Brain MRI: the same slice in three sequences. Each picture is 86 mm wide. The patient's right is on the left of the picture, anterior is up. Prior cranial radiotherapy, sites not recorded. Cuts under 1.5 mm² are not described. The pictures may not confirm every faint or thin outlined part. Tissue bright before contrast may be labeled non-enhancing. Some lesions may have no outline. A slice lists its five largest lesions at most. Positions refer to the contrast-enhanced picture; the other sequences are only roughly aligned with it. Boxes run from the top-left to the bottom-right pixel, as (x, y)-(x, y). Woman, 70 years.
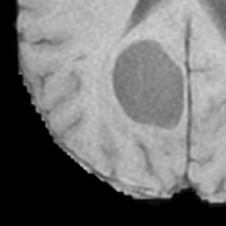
Unenhanced T1-weighted image.
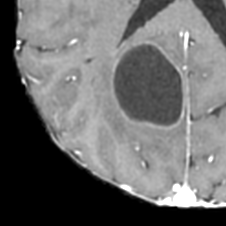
Post-contrast T1-weighted image.
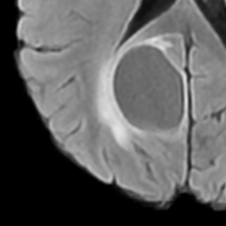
FLAIR image.
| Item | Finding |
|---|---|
| Lesion 1 | largely non-enhancing lesion in the right parieto-occipital region, 38 × 29 mm, edema 41 × 26 mm beside it; box (111, 38)-(188, 132) |